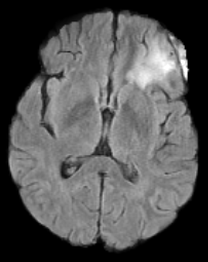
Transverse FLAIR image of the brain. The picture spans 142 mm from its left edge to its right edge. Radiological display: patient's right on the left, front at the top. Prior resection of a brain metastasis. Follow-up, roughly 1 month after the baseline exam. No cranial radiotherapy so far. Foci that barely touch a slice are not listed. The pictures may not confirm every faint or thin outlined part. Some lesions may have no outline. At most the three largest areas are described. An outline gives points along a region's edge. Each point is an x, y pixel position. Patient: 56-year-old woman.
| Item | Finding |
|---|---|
| Edema 1 | 38 × 33 mm in the left frontal lobe; outline 158,36 160,41 165,39 170,45 179,76 174,75 168,81 168,86 153,83 147,88 140,89 135,82 130,82 128,72 133,69 142,47 147,50 151,39 |